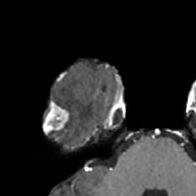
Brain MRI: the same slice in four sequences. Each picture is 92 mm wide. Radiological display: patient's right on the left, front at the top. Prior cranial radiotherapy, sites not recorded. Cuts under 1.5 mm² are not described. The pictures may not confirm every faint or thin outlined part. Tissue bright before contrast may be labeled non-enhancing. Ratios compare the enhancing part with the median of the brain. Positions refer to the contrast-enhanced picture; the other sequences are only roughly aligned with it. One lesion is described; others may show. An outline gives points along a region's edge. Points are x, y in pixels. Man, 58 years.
Post-contrast T1-weighted image.
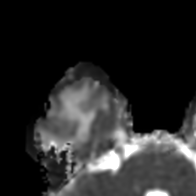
ADC map.
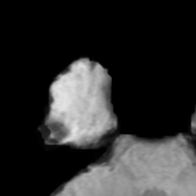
Susceptibility-weighted image.
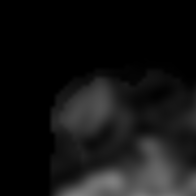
ASL perfusion image.
Findings: A metastatic lesion in the right temporal lobe measures 16 × 13 mm. Location in the picture: outline 51,100 63,107 70,114 70,119 62,130 44,134 43,114. The ADC of the enhancing part is about 1.2 times that of brain. The ASL signal of the enhancing part is about 0.6 times that of brain.